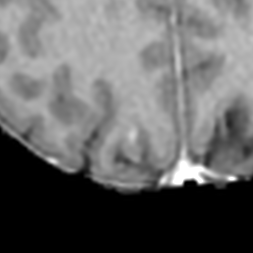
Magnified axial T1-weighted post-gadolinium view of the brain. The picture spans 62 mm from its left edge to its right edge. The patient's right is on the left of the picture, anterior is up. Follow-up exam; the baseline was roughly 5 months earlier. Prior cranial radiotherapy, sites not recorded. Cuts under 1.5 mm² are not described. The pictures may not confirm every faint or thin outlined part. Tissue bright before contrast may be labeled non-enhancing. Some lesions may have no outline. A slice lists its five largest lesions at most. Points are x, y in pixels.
Findings: A poorly enhancing lesion in the right parieto-occipital region measures 4 mm. Position: (133, 133).
Impression: Poorly enhancing lesion in the right parieto-occipital region.